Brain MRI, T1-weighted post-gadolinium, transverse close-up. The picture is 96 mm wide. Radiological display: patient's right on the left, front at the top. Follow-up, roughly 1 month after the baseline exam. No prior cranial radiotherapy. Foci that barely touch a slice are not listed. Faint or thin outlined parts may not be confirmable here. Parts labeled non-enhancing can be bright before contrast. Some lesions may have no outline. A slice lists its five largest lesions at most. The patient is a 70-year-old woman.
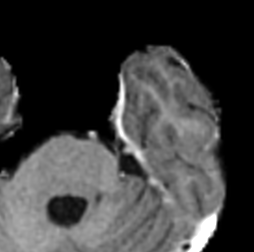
{"lesion 1": "thin, surface-based enhancing metastasis over the left temporal region, 22 mm long and up to 5 mm thick"}